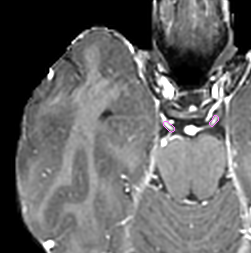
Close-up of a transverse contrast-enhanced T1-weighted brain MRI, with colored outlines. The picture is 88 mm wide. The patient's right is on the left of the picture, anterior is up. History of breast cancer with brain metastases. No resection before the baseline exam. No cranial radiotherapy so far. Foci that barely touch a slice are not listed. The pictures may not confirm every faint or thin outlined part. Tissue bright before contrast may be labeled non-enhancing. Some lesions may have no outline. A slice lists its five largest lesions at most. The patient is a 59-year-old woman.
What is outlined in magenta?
A metastatic lesion on the right measures 5 mm. A metastatic lesion on the left measures 4 mm.